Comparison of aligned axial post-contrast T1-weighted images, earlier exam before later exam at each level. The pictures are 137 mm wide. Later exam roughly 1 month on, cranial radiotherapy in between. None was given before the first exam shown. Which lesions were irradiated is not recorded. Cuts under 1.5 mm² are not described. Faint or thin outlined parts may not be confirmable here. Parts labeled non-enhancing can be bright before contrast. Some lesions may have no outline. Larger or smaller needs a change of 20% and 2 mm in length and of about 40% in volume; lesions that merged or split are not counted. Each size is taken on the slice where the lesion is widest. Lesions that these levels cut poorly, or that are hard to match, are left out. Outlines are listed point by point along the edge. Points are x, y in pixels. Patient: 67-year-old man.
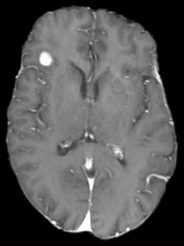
Level 1, earlier: lesion in the right frontal lobe, 14 mm, outline (42, 50) (54, 55) (51, 67) (39, 64) (39, 54).
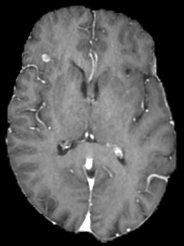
Level 1, later: the lesion in the right frontal lobe decreased from 14 to 9 mm, outline (43, 53) (46, 53) (50, 56) (51, 58) (50, 62) (46, 63) (45, 62) (42, 62) (42, 60) (40, 56).
Outlined metastases on the whole exam: one earlier, one now. Their total volume went from 1.0 to 0.21 mL. Among the lesions described: one smaller.